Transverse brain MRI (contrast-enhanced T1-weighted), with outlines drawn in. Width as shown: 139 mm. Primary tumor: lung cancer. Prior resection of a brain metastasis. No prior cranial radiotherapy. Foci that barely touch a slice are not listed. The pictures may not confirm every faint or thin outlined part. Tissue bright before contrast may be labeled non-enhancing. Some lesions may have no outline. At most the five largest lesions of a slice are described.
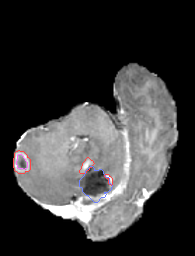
Red: tumor; magenta: non-enhancing core; blue: surgical cavity.
- There is a surgical cavity in the left cerebellar hemisphere, 25 × 23 mm on this slice.
- In the right cerebellar hemisphere there is a metastatic lesion, 16 × 12 mm. It enhances as a rim around a non-enhancing center.
- Enhancement along the surgical cavity in the left medial cerebellum measures 12 × 7 mm.
- In the left cerebellar hemisphere there is enhancement along the surgical cavity, 8 × 4 mm.